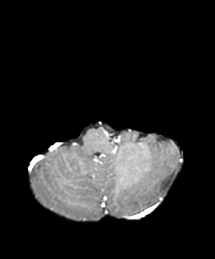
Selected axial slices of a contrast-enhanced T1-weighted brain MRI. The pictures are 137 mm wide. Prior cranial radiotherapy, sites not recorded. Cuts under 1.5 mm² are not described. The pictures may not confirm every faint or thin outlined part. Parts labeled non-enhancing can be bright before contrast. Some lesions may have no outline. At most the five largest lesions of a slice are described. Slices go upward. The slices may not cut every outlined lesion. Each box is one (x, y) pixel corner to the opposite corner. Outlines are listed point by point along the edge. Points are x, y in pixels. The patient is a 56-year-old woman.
Slice 1: No metastasis recorded here.
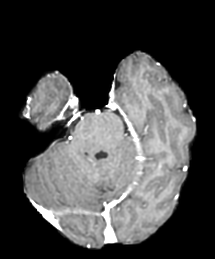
Slice 2: No lesion marked on this slice.
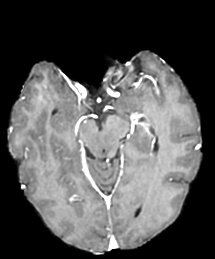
Slice 3: Enhancing nodule in the right temporo-occipital region, 9 × 5 mm.
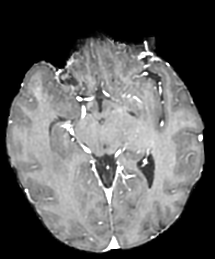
Slice 4: No metastasis is outlined at this level.
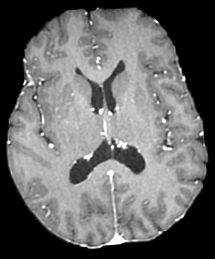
Slice 5: No metastasis is outlined at this level.
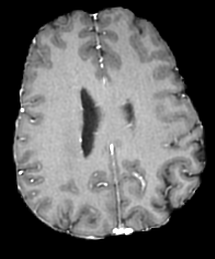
Slice 6: No lesion marked on this slice.
- A single metastasis is outlined in the right temporo-occipital region: 9 × 5 mm, 0.09 mL.